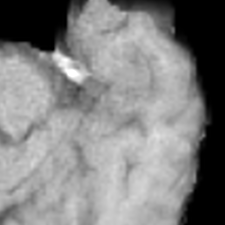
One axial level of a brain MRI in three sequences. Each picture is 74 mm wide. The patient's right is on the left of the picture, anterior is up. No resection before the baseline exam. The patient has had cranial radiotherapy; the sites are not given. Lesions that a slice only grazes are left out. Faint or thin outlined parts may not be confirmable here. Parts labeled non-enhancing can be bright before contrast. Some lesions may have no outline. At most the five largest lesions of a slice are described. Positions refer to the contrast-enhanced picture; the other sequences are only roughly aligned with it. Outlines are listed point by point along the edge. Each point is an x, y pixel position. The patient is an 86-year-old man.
Unenhanced T1-weighted image.
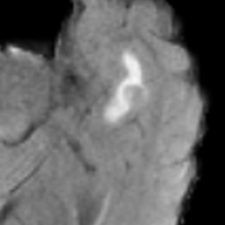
T2 FLAIR image.
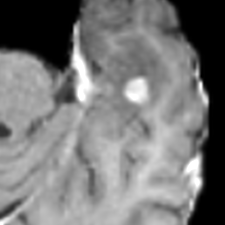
Post-contrast T1-weighted image.
An enhancing metastasis in the left temporal lobe measures 12 × 11 mm. Bright T2/FLAIR signal (edema or treatment change) of 25 × 11 mm is outlined beside it. Location in the picture: outline 137,75 145,75 150,81 149,107 135,107 122,96 122,85.